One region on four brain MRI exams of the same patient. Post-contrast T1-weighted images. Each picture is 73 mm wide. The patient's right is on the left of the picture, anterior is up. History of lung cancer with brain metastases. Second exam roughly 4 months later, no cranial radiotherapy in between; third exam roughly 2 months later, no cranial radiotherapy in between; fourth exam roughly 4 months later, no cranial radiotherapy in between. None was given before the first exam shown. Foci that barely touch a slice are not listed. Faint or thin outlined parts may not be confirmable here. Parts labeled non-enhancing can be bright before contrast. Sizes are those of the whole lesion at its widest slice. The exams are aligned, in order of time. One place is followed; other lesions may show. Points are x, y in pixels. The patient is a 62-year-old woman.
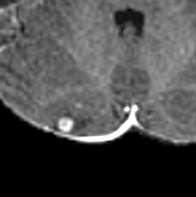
First exam: 7 × 6 mm, 0.12 mL, (66, 123).
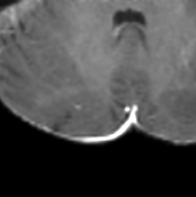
Second exam: no lesion outlined at this place.
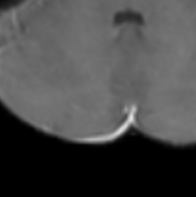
Third exam: no lesion outlined at this place.
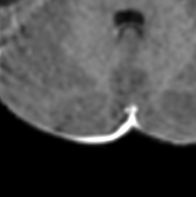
Fourth exam: no lesion outlined at this place.
{"lesion": "lesion in the right cerebellar hemisphere", "second exam": "is not outlined any more (7 mm before)", "third exam": "still has no outline", "fourth exam": "still has no outline"}